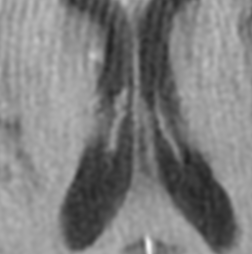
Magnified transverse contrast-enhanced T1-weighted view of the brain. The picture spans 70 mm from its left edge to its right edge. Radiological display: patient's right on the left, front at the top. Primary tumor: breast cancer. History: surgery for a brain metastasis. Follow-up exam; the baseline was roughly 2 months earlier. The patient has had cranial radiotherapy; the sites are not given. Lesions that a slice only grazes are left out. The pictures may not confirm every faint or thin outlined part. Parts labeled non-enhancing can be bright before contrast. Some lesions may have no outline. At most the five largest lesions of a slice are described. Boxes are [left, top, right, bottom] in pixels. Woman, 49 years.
- An enhancing nodule in the right deep gray matter measures 5 mm. Position: box [88, 50, 103, 62].